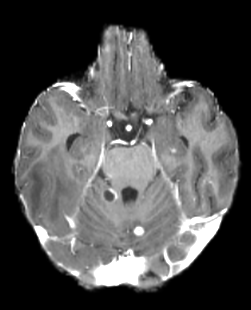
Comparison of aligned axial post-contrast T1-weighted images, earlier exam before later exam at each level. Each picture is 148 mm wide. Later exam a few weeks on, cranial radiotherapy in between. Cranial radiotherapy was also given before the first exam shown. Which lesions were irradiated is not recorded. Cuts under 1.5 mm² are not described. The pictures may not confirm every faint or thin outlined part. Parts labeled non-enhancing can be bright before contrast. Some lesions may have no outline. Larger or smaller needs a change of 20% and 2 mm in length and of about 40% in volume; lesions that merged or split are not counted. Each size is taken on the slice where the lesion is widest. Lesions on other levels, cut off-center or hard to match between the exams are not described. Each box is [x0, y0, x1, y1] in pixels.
Level 1, earlier: lesion in the right posterior fossa, 10 mm, box [102, 189, 119, 205]; lesion in the left medial cerebellum, 8 mm, box [132, 226, 146, 238]; lesion in the left temporal lobe, 4 mm, box [170, 147, 176, 152].
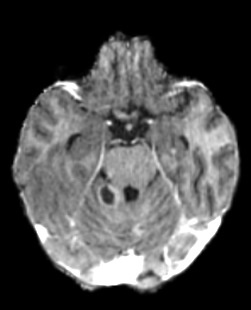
Level 1, later: the lesion in the right posterior fossa has grown from 10 to 16 mm (volume 0.35 to 1.3 mL), box [96, 184, 120, 207]; the lesion in the left medial cerebellum is larger: 12 mm, previously 8 mm, box [132, 222, 146, 238]; the lesion in the left temporal lobe measures about the same, 4 mm, box [170, 147, 176, 155].
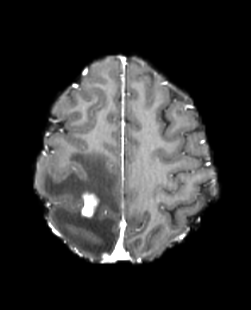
Level 2, earlier: lesion in the right parieto-occipital region, 5 mm, box [102, 252, 108, 259].
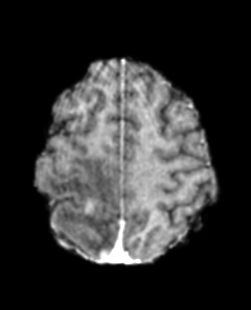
Level 2, later: the lesion in the right parieto-occipital region increased from 5 to 9 mm (volume 0.05 to 0.12 mL), box [99, 247, 109, 258].
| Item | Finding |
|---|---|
| Changes | three larger, one stable |